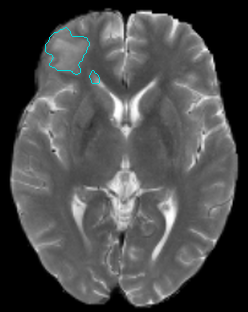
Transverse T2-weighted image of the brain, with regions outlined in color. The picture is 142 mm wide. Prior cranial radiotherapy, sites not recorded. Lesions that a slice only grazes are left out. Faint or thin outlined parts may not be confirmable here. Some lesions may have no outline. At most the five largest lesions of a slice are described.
Cyan: T2-bright signal (edema or treatment change).